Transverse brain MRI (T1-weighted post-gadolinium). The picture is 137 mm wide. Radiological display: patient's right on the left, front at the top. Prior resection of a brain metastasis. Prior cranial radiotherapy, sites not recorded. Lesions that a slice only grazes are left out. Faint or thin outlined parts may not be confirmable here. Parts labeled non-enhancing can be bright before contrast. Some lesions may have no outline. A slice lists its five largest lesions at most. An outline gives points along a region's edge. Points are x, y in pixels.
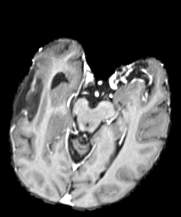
Findings: A resection cavity of 33 × 12 mm lies in the right temporal lobe. Position: parts at outline 23,113 25,113 25,117 20,116 and outline 36,79 42,79 44,88 42,91 38,113 36,114 32,121 28,121 27,111 23,108 25,107 25,102 28,99 28,95 34,90. Enhancement along the surgical cavity, 9 × 4 mm, lies in the right temporal lobe. Location in the picture: outline 33,79 36,79 36,83 34,86 34,91 32,91 31,90 31,83 33,81.
Impression: Enhancement along the surgical cavity in the right temporal lobe.